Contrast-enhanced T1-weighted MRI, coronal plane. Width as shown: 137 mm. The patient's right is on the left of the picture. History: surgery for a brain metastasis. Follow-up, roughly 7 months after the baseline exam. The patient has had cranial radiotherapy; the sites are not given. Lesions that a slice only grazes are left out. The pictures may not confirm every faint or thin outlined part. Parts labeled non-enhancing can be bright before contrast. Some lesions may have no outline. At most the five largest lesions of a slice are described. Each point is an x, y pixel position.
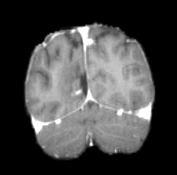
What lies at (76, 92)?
There is enhancing tissue at the cavity margin in the right occipital lobe, measuring 7 × 4 mm.
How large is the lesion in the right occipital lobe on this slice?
About 7 × 4 mm.